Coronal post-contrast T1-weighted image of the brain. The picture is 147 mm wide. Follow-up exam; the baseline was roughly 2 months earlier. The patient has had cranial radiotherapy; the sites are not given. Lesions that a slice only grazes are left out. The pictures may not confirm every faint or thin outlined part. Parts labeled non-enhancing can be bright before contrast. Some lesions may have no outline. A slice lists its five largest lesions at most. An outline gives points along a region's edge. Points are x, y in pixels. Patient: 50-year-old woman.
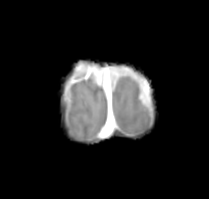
Findings: Two metastases lie at this level. Over the right parieto-occipital region there is a thin, surface-based enhancing metastasis, 32 × 12 mm. Location in the picture: outline (78, 61) (89, 61) (92, 64) (86, 74) (82, 73) (75, 79) (76, 79) (83, 78) (80, 82) (77, 82) (72, 85) (70, 89) (70, 92) (72, 98) (64, 99) (64, 83) (66, 79) (72, 74) (74, 65). Over the left cerebral hemisphere there is a plaque-like enhancing deposit, 43 × 16 mm. Position: outline (122, 65) (136, 69) (137, 71) (141, 72) (149, 81) (151, 81) (150, 86) (151, 90) (153, 92) (152, 100) (154, 109) (153, 118) (149, 115) (150, 113) (148, 111) (148, 108) (143, 104) (140, 98) (141, 90) (139, 85) (136, 84) (135, 80) (131, 77) (122, 77).
Impression: Multiple brain metastases.